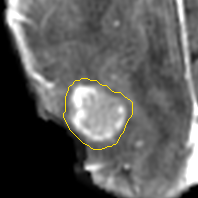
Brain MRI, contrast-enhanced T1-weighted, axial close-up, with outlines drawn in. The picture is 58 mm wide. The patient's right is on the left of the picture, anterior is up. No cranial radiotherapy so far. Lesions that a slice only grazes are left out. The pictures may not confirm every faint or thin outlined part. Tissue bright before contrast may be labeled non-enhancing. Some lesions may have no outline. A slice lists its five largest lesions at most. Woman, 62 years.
Yellow: tumor.
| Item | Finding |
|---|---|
| Lesion 1 | enhancing lesion in the right frontoparietal region, 22 × 19 mm |